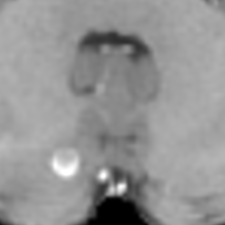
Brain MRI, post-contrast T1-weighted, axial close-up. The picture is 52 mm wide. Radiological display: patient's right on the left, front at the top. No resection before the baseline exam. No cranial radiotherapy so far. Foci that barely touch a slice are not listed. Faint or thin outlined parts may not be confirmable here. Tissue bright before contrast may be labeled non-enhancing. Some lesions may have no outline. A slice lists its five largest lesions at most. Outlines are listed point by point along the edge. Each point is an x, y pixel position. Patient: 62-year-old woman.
There is an enhancing nodule in the right cerebellar hemisphere, measuring 9 × 7 mm. Position: outline 55,148 77,148 84,158 74,178 54,175 47,160.